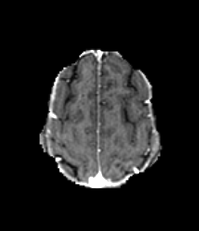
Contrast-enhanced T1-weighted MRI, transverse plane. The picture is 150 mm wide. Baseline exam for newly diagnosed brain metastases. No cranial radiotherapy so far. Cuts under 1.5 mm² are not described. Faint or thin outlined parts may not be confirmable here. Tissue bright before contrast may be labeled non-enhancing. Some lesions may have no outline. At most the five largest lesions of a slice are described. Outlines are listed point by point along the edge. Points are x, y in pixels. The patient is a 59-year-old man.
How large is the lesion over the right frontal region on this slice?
About 32 mm long and up to 5 mm thick.
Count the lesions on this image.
Four: 61 mm from end to end in two parts over the right frontoparietal region, 32 mm long and up to 5 mm thick over the right frontal region, 18 mm long and up to 5 mm thick over the left parieto-occipital region and 76 mm from end to end in three parts over the left frontoparietal region.